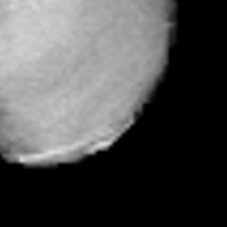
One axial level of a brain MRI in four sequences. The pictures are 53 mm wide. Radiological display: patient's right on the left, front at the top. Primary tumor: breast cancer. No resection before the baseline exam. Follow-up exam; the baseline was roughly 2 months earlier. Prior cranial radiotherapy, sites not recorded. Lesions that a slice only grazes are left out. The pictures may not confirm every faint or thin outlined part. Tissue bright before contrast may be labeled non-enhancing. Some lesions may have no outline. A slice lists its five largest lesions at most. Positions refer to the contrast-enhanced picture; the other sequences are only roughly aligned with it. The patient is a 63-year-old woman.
Pre-contrast T1-weighted image.
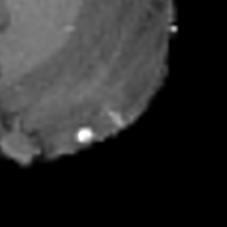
Post-contrast T1-weighted image.
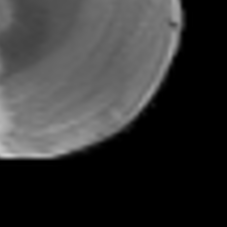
T2-weighted image.
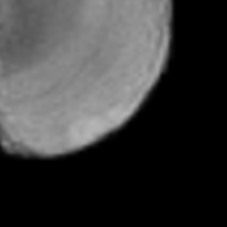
T2 FLAIR image.
There is an enhancing lesion in the left cerebellar hemisphere, measuring 5 × 4 mm. An enhancing lesion, 3 mm, lies in the left cerebellar hemisphere.